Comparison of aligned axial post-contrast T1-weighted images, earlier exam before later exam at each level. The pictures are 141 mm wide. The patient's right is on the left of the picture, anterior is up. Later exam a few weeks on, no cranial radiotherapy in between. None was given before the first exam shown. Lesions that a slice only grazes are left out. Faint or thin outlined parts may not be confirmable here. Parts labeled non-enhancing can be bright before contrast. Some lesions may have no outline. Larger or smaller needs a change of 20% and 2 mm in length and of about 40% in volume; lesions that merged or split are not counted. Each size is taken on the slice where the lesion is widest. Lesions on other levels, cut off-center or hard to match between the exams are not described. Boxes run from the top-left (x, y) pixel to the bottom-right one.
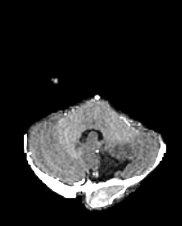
Level 1, earlier: enhancing tissue at the cavity margin in the cerebellum near the midline, 4 mm, box (96, 150) to (99, 153).
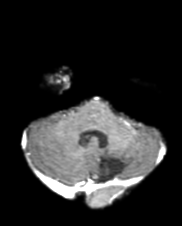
Level 1, later: the enhancement along the surgical cavity in the cerebellum near the midline has no outline now; it measured 4 mm.
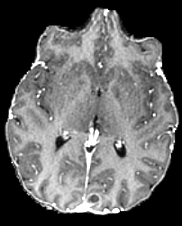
Level 2, earlier: lesion in the left parieto-occipital region, 14 mm.
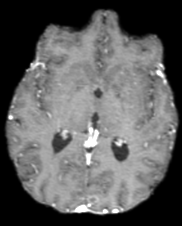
Level 2, later: the lesion in the left parieto-occipital region measures 11 mm, previously 14 mm (volume 0.86 to 0.28 mL).
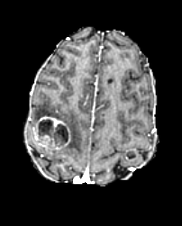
Level 3, earlier: lesion in the right frontoparietal region, 31 mm; lesion in the left frontoparietal region, 13 mm, faint.
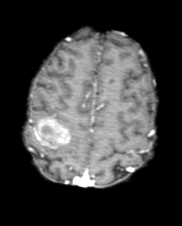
Level 3, later: the lesion in the right frontoparietal region measures 31 mm, previously 31 mm (volume 11 to 8.1 mL); the lesion in the left frontoparietal region has shrunk from 13 to 10 mm (volume 0.52 to 0.23 mL).
{"changes": "one smaller, one no longer outlined"}